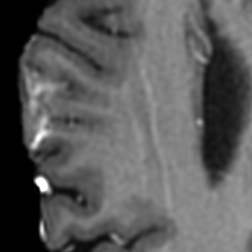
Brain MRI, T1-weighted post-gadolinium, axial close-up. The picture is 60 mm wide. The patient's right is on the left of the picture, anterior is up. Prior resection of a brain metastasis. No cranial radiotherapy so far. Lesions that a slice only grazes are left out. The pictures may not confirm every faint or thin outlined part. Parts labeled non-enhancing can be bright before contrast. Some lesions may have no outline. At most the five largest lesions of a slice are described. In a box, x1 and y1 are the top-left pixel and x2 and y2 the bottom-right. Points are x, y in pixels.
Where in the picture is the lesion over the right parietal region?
Box x1=33 y1=132 x2=45 y2=147.
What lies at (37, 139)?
There is enhancing tissue at the cavity margin over the right parietal region, measuring 4 mm.
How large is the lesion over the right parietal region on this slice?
About 4 mm.